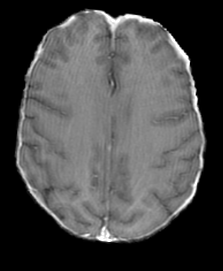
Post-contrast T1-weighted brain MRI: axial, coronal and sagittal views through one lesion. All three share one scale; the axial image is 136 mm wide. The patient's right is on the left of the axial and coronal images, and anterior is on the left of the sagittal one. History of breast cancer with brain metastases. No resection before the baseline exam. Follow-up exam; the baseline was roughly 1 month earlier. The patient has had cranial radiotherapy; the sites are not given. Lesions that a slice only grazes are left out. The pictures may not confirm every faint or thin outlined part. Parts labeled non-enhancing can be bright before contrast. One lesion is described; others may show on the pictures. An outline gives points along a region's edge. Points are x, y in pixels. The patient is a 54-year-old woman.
Axial: 143 mm from end to end in four parts, largest parts at outline 92,10 102,10 110,16 112,16 112,18 105,18 103,16 94,14 92,13 and outline 125,14 143,16 152,19 160,25 148,25 145,23 137,22 136,20 132,19 126,20 120,25 116,25 115,19 and outline 168,31 189,57 205,137 204,163 195,195 188,205 156,233 138,238 158,227 185,202 192,191 192,184 199,170 198,154 201,139 198,132 198,120 191,106 190,88 192,86 183,63 169,45 167,39.
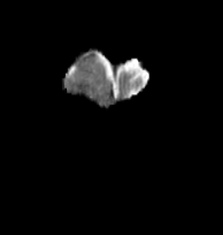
Coronal: 38 × 26 mm, outline 93,51 100,52 112,64 115,77 117,73 117,67 128,60 137,59 142,68 147,70 149,73 149,80 146,86 139,93 132,95 130,98 123,97 122,94 125,94 128,90 131,90 132,75 123,74 119,79 120,96 117,97 110,88 112,84 106,77 106,70 97,62.
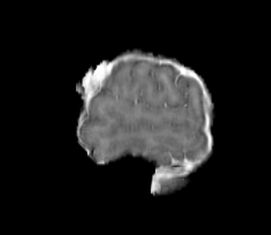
Sagittal: 90 mm from end to end in two parts, parts at outline 126,51 170,59 203,79 212,102 212,150 204,162 194,167 185,165 185,158 189,162 192,158 201,161 198,154 207,149 200,125 205,123 202,90 195,81 187,82 172,66 122,63 107,79 105,82 111,84 106,92 91,99 82,121 83,129 77,132 85,105 82,98 85,74 and outline 79,89 83,90 80,93.
- The images show a plaque-like enhancing deposit over the left cerebral hemisphere.
- It extends over 143 mm in the axial plane and 99 mm in height; volume 28 mL.